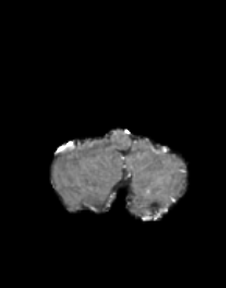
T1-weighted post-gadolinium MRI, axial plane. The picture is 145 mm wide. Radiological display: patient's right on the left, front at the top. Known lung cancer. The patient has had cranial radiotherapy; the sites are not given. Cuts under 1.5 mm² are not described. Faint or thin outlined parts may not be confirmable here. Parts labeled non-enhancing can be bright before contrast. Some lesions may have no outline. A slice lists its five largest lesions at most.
- Postoperative cavity in the right cerebellar hemisphere, 7 × 4 mm.